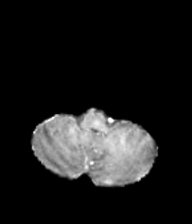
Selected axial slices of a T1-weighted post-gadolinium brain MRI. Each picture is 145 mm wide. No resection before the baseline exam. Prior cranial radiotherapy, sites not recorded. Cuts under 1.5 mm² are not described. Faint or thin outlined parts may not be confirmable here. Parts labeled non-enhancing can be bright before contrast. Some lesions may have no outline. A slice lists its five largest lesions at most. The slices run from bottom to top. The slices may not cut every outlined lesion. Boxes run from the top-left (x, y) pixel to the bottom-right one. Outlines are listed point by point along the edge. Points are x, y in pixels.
Slice 1: Enhancing lesion in the left cerebellar hemisphere, 8 × 7 mm, box (104, 176) to (113, 185).
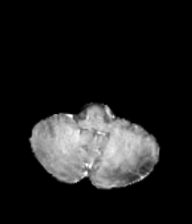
Slice 2: Lesion in the cerebellum near the midline, 5 mm, box (99, 136) to (102, 142).
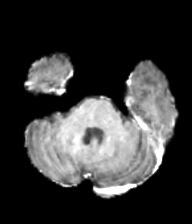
Slice 3: No metastasis is outlined at this level.
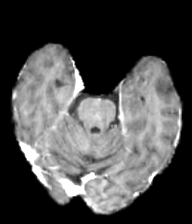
Slice 4: No metastasis recorded here.
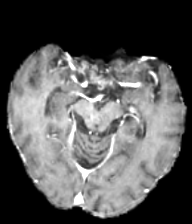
Slice 5: No metastasis is outlined at this level.
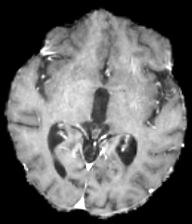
Slice 6: Centrally non-enhancing metastasis in the right parieto-occipital region, 13 × 6 mm, box (70, 143) to (80, 158).
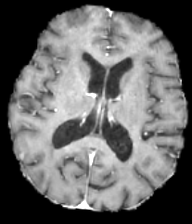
Slice 7: Metastasis in the right temporoparietal region, 6 × 6 mm, box (19, 153) to (27, 160).
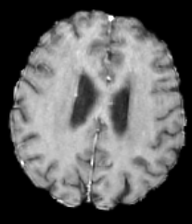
Slice 8: No metastasis recorded here.
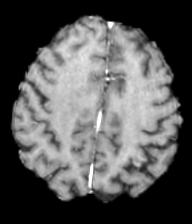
Slice 9: Enhancing lesion in the left parietal lobe, 11 × 8 mm in two parts, parts at box (134, 162) to (142, 166) and box (138, 155) to (148, 162).
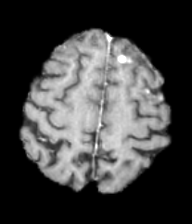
Slice 10: Enhancing lesion in the left frontal lobe, 13 × 8 mm, box (117, 55) to (133, 64); enhancing nodule in the left frontal lobe, 4 mm, box (145, 89) to (150, 94); metastasis in the left frontal lobe, 11 × 4 mm in three parts, parts at box (151, 102) to (153, 104) and box (154, 101) to (157, 102) and box (158, 96) to (163, 101).
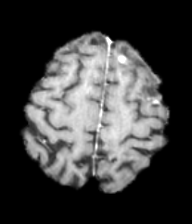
Slice 11: Enhancing lesion in the left frontoparietal region, 4 mm, box (108, 155) to (113, 160); enhancing lesion in the left frontal lobe, 10 × 7 mm, box (118, 55) to (129, 64); metastasis in the left frontal lobe, 4 mm, box (147, 96) to (150, 101); enhancing lesion in the left frontal lobe, 7 × 5 mm, box (151, 98) to (160, 104).
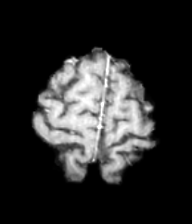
Slice 12: No metastasis recorded here.
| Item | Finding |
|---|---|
| Metastases | 10, total 1.1 mL |
| Largest by volume | 13 × 8 mm in the left frontal lobe |
| Compartments | 8 supratentorial, 2 infratentorial |